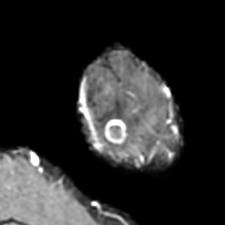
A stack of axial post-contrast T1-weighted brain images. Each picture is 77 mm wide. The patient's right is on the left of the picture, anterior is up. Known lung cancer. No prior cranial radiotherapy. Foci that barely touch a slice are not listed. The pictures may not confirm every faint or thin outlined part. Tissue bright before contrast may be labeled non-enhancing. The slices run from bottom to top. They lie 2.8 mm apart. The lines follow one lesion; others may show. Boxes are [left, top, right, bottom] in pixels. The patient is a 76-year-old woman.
Slice 1: the lesion has no outline here.
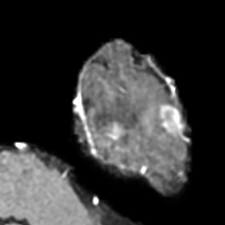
Slice 2: 12 × 9 mm, box [159, 103, 183, 134].
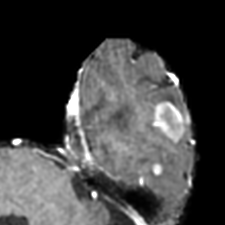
Slice 3: 15 × 12 mm, with a non-enhancing core, box [150, 101, 187, 142].
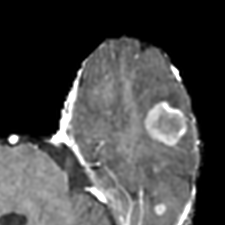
Slice 4: 16 × 15 mm, with a non-enhancing core, box [144, 101, 187, 146].
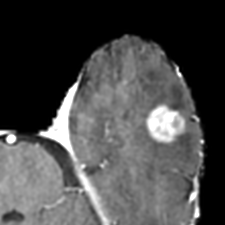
Slice 5: 14 × 14 mm, box [146, 104, 185, 144].
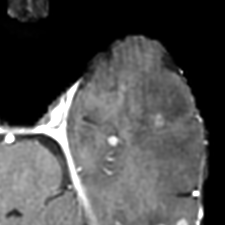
Slice 6: the lesion has no outline here.
The images show an enhancing lesion in the left temporal lobe. It measures 16 × 15 mm in the axial plane and 13 mm in total height, with a volume of 1.4 mL. The non-enhancing core makes up 20% of its volume.